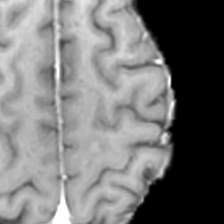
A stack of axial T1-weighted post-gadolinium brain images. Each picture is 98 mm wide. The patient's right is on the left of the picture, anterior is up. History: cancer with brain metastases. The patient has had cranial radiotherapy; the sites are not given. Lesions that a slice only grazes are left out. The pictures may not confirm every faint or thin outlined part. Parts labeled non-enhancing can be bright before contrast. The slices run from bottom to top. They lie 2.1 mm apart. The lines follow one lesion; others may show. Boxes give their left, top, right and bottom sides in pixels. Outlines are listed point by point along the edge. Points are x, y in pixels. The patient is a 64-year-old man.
Slice 1: the lesion has no outline here.
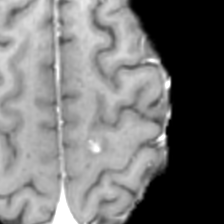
Slice 2: 8 × 7 mm, outline (88, 140) (100, 140) (100, 154) (88, 150).
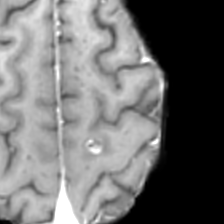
Slice 3: 9 × 8 mm, with a non-enhancing core, outline (98, 139) (101, 141) (102, 153) (93, 155) (88, 152) (84, 144) (88, 140).
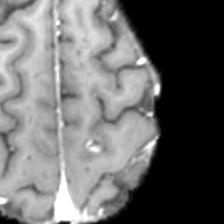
Slice 4: 8 × 8 mm, outline (97, 138) (100, 138) (98, 142) (101, 148) (100, 153) (87, 151) (86, 142).
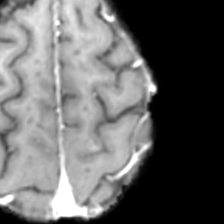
Slice 5: 4 mm, faint, box left=89, top=145, right=99, bottom=151.
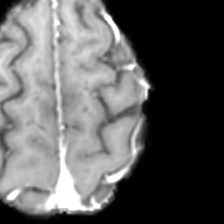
Slice 6: the lesion has no outline here.
- The images show an enhancing lesion in the left frontoparietal region.
- Overall size: 9 × 8 mm axially, 9 mm craniocaudally; volume 0.27 mL.
- About 9% of the lesion does not enhance.